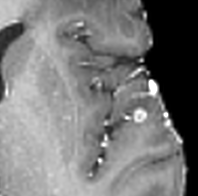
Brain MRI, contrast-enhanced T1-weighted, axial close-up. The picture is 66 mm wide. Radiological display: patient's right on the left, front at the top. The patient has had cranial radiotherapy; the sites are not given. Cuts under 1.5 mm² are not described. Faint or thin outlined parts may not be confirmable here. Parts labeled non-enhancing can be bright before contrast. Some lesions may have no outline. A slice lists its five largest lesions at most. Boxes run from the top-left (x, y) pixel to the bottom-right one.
An enhancing lesion, 5 × 5 mm, lies in the left frontotemporal region. Location in the picture: box (134, 107) to (147, 122).